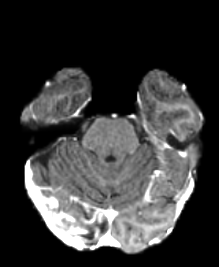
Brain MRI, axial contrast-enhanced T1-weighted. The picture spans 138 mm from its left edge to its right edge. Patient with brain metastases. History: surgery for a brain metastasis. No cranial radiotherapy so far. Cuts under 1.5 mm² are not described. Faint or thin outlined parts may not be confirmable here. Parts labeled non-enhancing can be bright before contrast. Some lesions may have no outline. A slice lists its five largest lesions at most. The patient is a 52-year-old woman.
Postoperative cavity near the tentorium on the right, 36 × 15 mm.